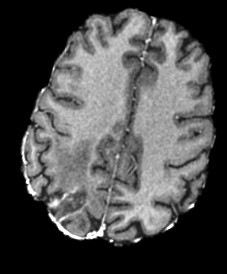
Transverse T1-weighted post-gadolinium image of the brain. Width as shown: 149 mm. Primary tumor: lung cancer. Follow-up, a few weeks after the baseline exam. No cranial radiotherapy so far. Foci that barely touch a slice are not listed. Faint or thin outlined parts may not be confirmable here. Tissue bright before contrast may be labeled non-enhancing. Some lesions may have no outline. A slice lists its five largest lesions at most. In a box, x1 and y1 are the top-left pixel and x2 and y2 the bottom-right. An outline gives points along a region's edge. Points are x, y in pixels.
Findings: There is a surgical cavity in the right parietal lobe, 29 × 16 mm on this slice. Position: box x1=52 y1=186 x2=86 y2=219. Enhancing tissue at the cavity margin in the right parietal lobe measures 26 × 23 mm in four parts. Position: largest parts at outline 65,193 68,193 68,196 65,198 63,203 61,203 56,207 48,207 48,204 50,204 53,200 55,199 59,200 and outline 80,210 82,211 82,214 68,217 67,219 65,219 62,222 59,221 62,216 68,213 72,213 and box x1=71 y1=186 x2=79 y2=194.
Impression: Enhancement along the surgical cavity in the right parietal lobe.